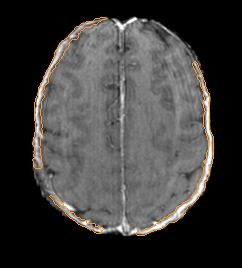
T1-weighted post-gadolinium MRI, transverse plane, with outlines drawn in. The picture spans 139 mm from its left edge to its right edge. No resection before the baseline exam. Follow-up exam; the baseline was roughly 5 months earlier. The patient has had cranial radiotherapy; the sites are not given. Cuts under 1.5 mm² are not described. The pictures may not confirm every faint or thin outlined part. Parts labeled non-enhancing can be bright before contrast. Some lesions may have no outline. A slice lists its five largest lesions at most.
Orange: tumor.
Findings: This slice shows two metastases. Over the right cerebral hemisphere there is a thin, surface-based enhancing metastasis, 124 mm from end to end in two parts. A sheet-like enhancing lesion over the left cerebral hemisphere measures 105 mm long and up to 5 mm thick.